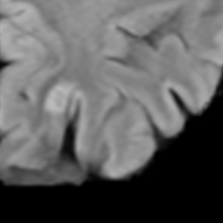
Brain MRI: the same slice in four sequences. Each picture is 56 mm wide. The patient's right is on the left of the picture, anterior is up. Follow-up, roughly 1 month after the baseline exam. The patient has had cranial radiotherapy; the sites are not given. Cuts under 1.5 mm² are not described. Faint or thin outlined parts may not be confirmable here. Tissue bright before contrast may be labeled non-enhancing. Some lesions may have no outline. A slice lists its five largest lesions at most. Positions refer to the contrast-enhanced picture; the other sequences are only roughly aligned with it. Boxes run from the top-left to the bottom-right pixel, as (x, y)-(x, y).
FLAIR image.
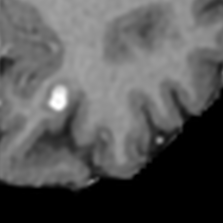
Contrast-enhanced T1-weighted image.
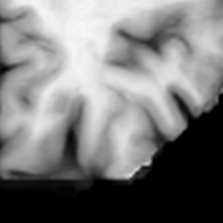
Unenhanced T1-weighted image.
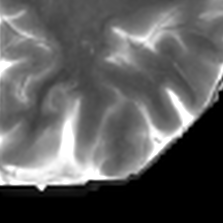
T2-weighted image.
An enhancing lesion, 8 × 6 mm, lies in the left parietal lobe. In the picture: box (47, 85)-(69, 113).